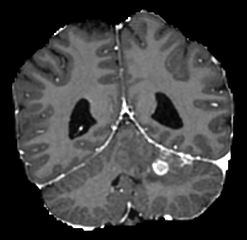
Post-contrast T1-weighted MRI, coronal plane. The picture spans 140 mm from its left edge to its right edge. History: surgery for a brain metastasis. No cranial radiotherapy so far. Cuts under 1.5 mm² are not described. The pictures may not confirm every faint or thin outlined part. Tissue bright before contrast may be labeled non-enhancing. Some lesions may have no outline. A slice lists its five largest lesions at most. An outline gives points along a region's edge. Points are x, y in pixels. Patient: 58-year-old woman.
- A resection cavity of 8 × 6 mm lies near the tentorium on the left. Position: outline 179,153 184,153 185,155 191,155 191,161 188,163 181,162.
- Enhancing tissue at the cavity margin in the left cerebellar hemisphere measures 12 × 11 mm. Location in the picture: outline 163,156 166,156 165,159 169,162 170,170 165,175 157,175 153,172 152,163.